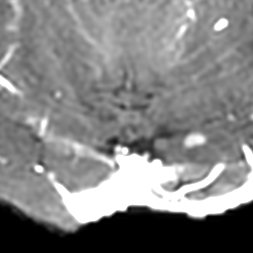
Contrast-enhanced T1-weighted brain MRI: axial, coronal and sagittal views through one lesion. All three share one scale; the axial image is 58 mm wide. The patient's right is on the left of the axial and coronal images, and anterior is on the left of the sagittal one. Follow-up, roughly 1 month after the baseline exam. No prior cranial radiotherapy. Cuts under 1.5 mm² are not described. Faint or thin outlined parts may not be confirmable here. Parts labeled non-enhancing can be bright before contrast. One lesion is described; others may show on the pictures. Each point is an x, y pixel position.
Axial: 6 × 4 mm, (194, 139).
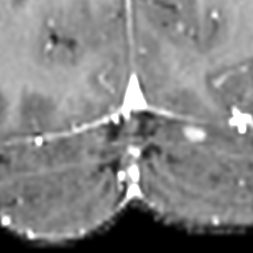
Coronal: 6 × 4 mm, (192, 133).
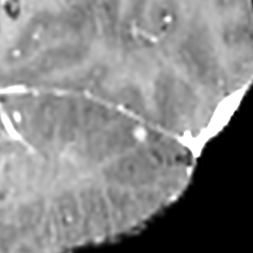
Sagittal: 4 mm, (138, 134).
There is an enhancing metastasis in the left cerebellar hemisphere. Overall size: 6 × 4 mm axially, 4 mm craniocaudally; volume 0.04 mL.